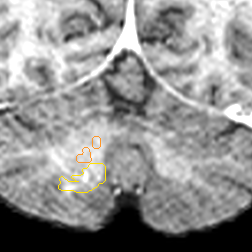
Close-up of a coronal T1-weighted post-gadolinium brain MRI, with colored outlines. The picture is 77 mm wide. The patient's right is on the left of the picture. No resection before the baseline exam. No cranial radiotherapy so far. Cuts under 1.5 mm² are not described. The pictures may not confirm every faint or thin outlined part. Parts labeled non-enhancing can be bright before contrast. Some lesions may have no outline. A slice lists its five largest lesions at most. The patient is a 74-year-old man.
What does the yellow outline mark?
A metastasis, 16 × 8 mm, lies in the right cerebellar hemisphere. A lesion, 10 × 4 mm in two parts, lies in the right cerebellar hemisphere. It has a part labeled non-enhancing.
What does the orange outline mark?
The part labeled non-enhancing, 5 × 4 mm.